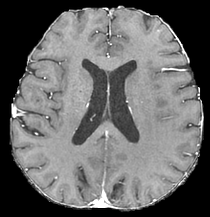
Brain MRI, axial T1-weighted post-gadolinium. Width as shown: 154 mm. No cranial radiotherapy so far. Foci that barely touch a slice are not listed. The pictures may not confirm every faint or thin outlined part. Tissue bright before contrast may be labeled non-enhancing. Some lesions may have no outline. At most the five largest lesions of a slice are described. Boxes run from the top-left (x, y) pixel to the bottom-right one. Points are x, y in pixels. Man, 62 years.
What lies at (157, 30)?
In the left frontal lobe there is an enhancing nodule, 2 mm.
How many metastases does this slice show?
One: 2 mm in the left frontal lobe.